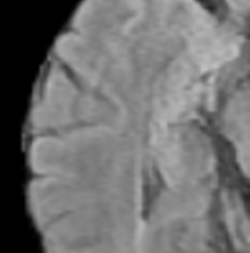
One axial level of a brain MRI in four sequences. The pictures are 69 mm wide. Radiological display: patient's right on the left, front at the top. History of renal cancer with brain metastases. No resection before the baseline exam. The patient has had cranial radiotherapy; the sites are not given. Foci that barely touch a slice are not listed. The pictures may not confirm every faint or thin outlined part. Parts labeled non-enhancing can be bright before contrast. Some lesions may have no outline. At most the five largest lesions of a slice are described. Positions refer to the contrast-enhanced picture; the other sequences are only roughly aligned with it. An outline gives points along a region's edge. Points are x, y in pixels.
T2 FLAIR image.
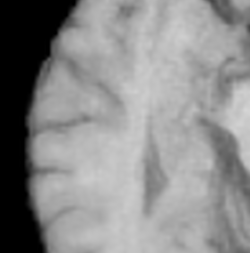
Pre-contrast T1-weighted image.
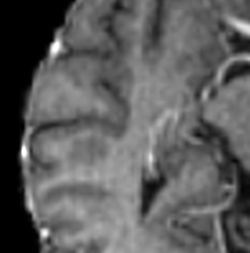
Post-contrast T1-weighted image.
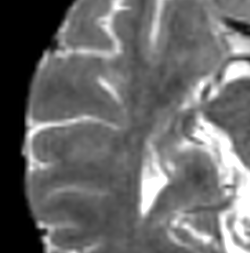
T2-weighted image.
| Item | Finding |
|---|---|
| Lesion 1 | thin, surface-based enhancing metastasis over the right temporal region, 23 mm from end to end in two parts; parts at outline (26, 129) (30, 130) (30, 161) (23, 166) (22, 135) and outline (26, 180) (30, 181) (33, 191) (32, 211) (25, 205) |